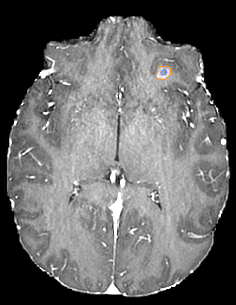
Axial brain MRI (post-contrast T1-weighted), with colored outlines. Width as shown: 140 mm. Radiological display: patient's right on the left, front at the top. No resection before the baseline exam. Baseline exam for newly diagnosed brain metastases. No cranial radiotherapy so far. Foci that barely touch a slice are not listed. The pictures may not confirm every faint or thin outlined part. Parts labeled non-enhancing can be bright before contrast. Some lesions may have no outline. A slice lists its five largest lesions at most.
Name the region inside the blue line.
The non-enhancing core, 3 mm.
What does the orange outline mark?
There is an enhancing metastasis in the left frontal lobe, measuring 10 × 8 mm. A non-enhancing core lies within it.